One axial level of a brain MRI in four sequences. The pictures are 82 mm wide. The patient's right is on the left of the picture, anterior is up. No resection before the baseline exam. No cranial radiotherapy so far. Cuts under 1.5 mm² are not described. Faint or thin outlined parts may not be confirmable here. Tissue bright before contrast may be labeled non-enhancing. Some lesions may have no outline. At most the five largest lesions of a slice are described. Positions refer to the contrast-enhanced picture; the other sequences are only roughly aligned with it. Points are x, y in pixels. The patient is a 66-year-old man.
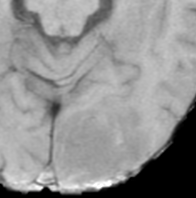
Pre-contrast T1-weighted image.
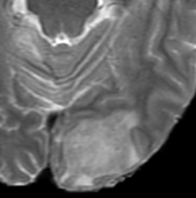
T2-weighted image.
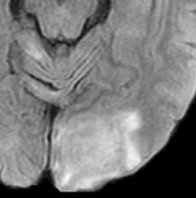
FLAIR image.
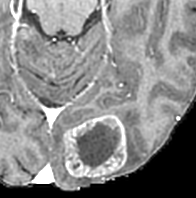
T1-weighted post-gadolinium image.
{"lesion 1": "enhancing mass near the tentorium on the right, 2 mm, edema 10 × 6 mm; (25, 34)", "lesion 2": "centrally non-enhancing metastasis in the left parieto-occipital region, 32 × 29 mm, partly non-enhancing, edema 46 × 35 mm; (97, 147)"}